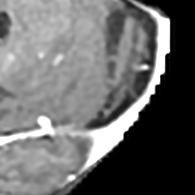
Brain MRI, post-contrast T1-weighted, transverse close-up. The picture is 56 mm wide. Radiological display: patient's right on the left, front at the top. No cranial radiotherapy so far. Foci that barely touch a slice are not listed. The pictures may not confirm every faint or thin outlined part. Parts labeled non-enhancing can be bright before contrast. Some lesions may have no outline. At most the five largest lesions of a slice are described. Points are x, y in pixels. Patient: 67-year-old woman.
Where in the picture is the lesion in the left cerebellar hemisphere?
(58, 58).
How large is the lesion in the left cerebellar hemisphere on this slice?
About 5 mm.
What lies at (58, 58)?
There is a metastasis in the left cerebellar hemisphere, measuring 5 mm.